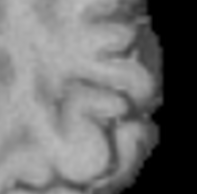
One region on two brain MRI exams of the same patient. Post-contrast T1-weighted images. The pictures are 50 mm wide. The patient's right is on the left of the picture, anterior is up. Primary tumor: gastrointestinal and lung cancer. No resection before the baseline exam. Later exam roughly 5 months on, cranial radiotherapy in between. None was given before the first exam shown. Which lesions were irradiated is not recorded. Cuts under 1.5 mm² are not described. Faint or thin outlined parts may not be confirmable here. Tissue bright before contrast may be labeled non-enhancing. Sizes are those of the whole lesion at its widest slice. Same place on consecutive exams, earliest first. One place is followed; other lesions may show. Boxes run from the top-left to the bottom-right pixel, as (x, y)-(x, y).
First exam: no lesion outlined at this place.
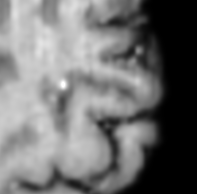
Second exam: 3 mm, 0.01 mL, box (56, 81)-(65, 89).
The images follow a metastasis in the left frontal lobe. On the second exam, it is new, measuring 3 mm.